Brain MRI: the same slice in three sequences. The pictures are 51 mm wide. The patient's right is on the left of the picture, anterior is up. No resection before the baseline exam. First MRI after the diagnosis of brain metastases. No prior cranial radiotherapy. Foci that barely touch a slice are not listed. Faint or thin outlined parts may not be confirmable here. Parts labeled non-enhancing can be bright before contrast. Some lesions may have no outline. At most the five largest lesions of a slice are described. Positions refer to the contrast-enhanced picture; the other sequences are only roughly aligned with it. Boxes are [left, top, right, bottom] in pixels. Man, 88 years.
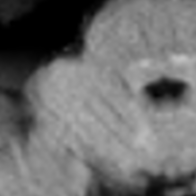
FLAIR image.
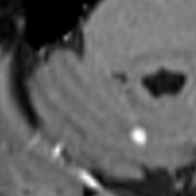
T1-weighted post-gadolinium image.
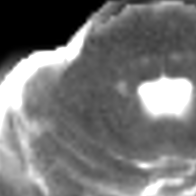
T2-weighted image.
- A metastasis in the right medial cerebellum measures 7 × 5 mm. Position: box [129, 124, 149, 149].